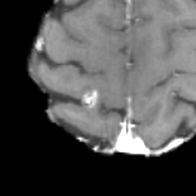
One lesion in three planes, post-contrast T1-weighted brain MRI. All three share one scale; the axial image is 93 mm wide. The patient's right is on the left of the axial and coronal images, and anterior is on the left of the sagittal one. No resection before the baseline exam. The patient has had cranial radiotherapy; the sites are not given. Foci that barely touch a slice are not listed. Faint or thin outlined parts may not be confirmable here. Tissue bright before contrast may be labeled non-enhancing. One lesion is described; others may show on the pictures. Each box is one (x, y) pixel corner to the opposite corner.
Axial: 11 × 9 mm, box (81, 89) to (99, 110).
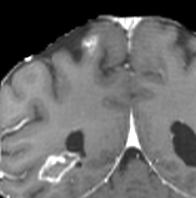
Coronal: 12 × 8 mm, box (81, 34) to (99, 58).
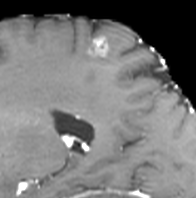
Sagittal: 13 × 10 mm, box (87, 34) to (110, 58).
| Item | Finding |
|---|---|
| Lesion | enhancing lesion in the right parietal lobe |
| Size | 11 × 9 mm axial, 11 mm high, 0.42 mL |